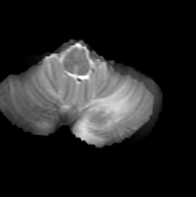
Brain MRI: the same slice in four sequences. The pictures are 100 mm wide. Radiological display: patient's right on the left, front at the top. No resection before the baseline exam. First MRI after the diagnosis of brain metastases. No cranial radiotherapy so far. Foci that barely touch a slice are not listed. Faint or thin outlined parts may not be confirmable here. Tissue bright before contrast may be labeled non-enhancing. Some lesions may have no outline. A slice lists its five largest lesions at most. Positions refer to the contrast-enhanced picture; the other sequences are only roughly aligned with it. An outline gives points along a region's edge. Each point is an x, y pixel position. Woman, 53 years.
T2-weighted image.
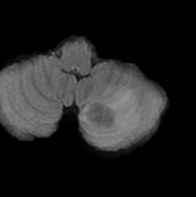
FLAIR image.
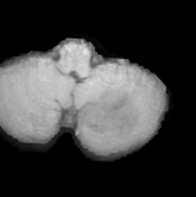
Unenhanced T1-weighted image.
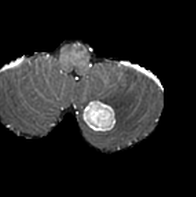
Post-contrast T1-weighted image.
Findings: In the left cerebellar hemisphere there is a metastatic lesion, 19 × 16 mm. T2/FLAIR-bright signal around it, in keeping with edema, spans 24 × 21 mm. Location in the picture: outline (93, 100) (107, 103) (114, 109) (117, 123) (112, 131) (94, 131) (84, 123) (82, 111).
Impression: Metastatic lesion in the left cerebellar hemisphere.